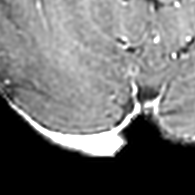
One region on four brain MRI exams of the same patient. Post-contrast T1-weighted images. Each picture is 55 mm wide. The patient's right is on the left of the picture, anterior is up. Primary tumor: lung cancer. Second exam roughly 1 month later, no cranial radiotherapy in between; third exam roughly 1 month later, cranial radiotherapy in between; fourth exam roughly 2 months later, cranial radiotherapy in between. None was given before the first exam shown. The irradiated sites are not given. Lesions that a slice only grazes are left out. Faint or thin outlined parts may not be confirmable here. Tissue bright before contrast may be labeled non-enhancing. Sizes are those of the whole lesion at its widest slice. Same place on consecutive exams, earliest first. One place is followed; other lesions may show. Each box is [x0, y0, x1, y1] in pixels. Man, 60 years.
First exam: 4 mm, 0.03 mL, box [127, 66, 140, 78].
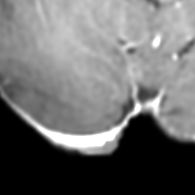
Second exam: 5 × 5 mm, 0.06 mL, faint, box [127, 63, 142, 78].
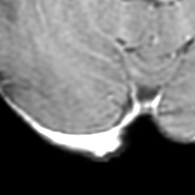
Third exam: 4 mm, 0.01 mL, faint, box [131, 68, 137, 76].
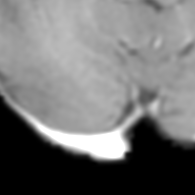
Fourth exam: 2 mm, 0.003 mL, faint, box [132, 73, 140, 78].
A metastasis in the cerebellum near the midline is followed. On the second exam, it measures 5 mm, previously 4 mm (volume 0.03 to 0.06 mL). On the third exam, it measures 4 mm, previously 5 mm (volume 0.06 to 0.01 mL). On the fourth exam, it measures 2 mm, previously 4 mm (volume 0.01 to 0.003 mL).